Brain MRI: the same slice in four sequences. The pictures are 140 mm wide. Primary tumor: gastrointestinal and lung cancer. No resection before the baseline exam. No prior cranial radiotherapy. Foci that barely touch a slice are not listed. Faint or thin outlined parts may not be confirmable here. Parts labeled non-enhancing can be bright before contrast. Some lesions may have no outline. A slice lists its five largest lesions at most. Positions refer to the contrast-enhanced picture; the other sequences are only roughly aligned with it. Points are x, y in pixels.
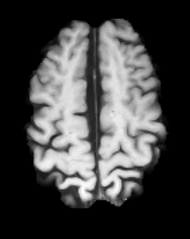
Pre-contrast T1-weighted image.
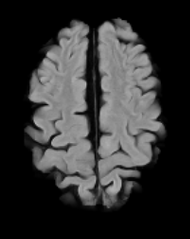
T2 FLAIR image.
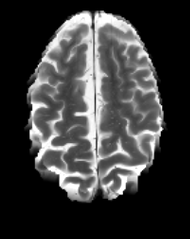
T2-weighted image.
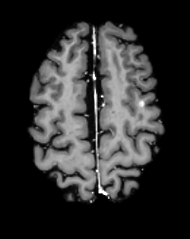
T1-weighted post-gadolinium image.
{"lesion 1": "enhancing lesion in the left frontal lobe, 6 × 4 mm; (141, 103)"}